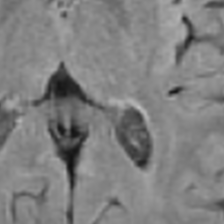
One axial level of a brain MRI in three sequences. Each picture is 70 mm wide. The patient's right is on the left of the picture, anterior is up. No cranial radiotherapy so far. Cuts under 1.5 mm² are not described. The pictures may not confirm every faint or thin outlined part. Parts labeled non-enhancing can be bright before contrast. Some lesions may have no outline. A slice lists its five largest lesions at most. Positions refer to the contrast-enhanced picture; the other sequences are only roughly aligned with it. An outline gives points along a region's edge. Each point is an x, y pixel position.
T2 FLAIR image.
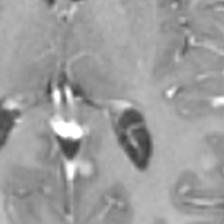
Contrast-enhanced T1-weighted image.
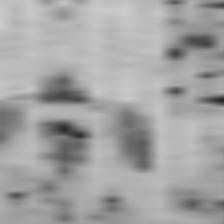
Pre-contrast T1-weighted image.
- An enhancing nodule near the midline measures 7 × 5 mm. No surrounding edema is seen on this slice. In the picture: outline (76, 160) (88, 160) (93, 165) (93, 175) (81, 176) (75, 170).
- A lesion in the left temporoparietal region measures 6 × 4 mm. It barely stands out from the surrounding brain here. There is no edema around it at this level. Location in the picture: outline (207, 153) (217, 159) (211, 172) (204, 172).